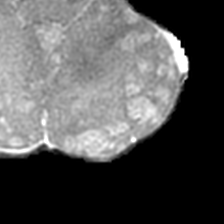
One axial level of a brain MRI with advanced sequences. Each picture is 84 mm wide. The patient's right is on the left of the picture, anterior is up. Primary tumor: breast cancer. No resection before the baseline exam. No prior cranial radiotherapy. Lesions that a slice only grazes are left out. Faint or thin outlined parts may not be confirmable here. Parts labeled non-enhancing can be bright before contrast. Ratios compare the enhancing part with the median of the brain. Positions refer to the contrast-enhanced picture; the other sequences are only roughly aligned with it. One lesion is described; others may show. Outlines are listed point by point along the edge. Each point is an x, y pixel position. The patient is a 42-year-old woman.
Contrast-enhanced T1-weighted image.
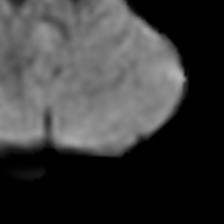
Diffusion-weighted image.
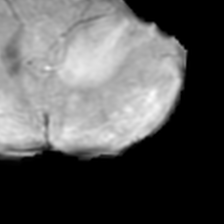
Susceptibility-weighted image.
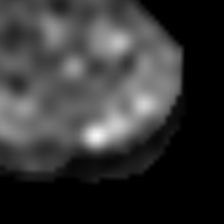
Arterial spin labeling perfusion image.
Findings: A metastasis in the left cerebellar hemisphere measures 59 × 54 mm in 11 parts. Position: largest parts at outline (52, 22) (59, 22) (66, 28) (63, 33) (67, 38) (46, 55) (36, 31) (37, 27) (50, 27) and outline (116, 121) (126, 121) (129, 128) (119, 137) (113, 136) (110, 139) (111, 141) (115, 142) (113, 149) (107, 148) (98, 156) (90, 156) (83, 149) (81, 151) (77, 151) (74, 147) (70, 151) (66, 149) (65, 140) (70, 142) (86, 130) (102, 130) (107, 134) (109, 132) (105, 127) (110, 124) (114, 125) and outline (142, 95) (162, 116) (160, 125) (149, 120) (141, 125) (140, 118) (132, 119) (128, 116) (128, 104). There is no marked susceptibility signal loss in it. The ASL signal of the enhancing part is about 1.3 times that of brain.